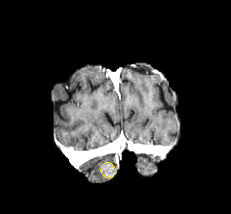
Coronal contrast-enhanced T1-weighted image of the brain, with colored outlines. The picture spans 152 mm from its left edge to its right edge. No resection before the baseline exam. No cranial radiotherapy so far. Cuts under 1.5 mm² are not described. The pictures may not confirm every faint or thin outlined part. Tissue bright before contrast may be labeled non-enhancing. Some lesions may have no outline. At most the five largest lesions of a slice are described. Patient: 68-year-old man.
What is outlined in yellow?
There is an enhancing lesion in the right cerebellar hemisphere, measuring 10 × 9 mm.